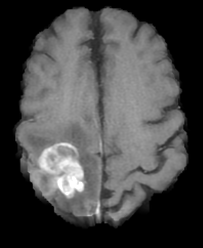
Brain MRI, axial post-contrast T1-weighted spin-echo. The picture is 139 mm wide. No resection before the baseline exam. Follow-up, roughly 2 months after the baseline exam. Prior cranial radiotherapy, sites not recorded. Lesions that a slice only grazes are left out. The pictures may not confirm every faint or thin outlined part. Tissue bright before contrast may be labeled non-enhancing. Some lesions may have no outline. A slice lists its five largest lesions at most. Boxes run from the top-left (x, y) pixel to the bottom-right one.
A ring-enhancing metastasis, 42 × 40 mm, lies in the right frontoparietal region. It is partly non-enhancing. Position: box (33, 141) to (88, 197).